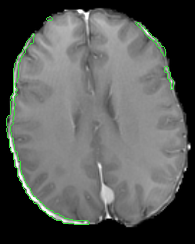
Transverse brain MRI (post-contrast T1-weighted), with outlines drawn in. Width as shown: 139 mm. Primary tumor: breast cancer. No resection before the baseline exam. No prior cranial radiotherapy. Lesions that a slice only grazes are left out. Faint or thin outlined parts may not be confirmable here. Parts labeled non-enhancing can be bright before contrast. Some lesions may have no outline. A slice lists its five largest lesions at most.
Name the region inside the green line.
A sheet-like enhancing lesion over the right cerebral hemisphere measures 141 mm long and up to 4 mm thick. There is a faint lesion at the surface of the right frontal lobe, measuring 4 mm. A thin, surface-based enhancing metastasis over the left frontal region measures 54 mm from end to end in two parts.